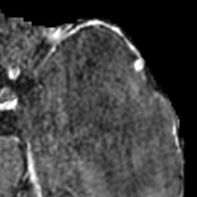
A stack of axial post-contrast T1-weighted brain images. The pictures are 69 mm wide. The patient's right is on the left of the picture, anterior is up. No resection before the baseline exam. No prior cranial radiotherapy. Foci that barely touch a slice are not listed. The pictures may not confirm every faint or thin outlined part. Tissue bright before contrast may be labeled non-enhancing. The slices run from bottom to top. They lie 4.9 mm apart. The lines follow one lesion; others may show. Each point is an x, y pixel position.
Slice 1: the lesion has no outline here.
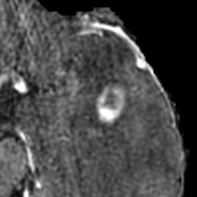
Slice 2: 15 × 11 mm, (111, 103).
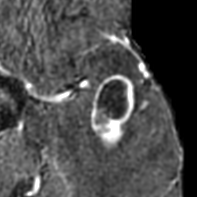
Slice 3: 27 × 16 mm, with a non-enhancing core, (114, 101).
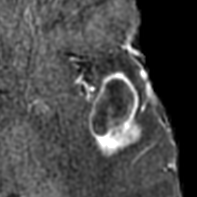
Slice 4: 31 × 21 mm, with a non-enhancing core, (112, 118).
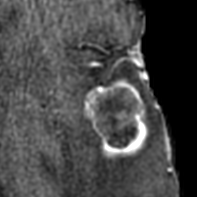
Slice 5: 28 × 22 mm, with a non-enhancing core, (117, 112).
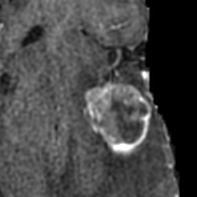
Slice 6: 28 × 22 mm, with a non-enhancing core, (118, 112).
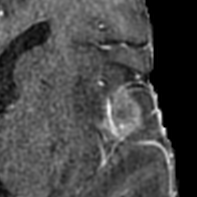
Slice 7: 19 × 16 mm, (123, 117).
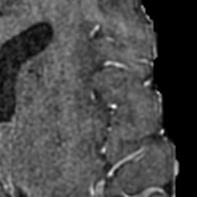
Slice 8: the lesion has no outline here.
Findings: The images show a ring-enhancing lesion in the left cerebral hemisphere. It measures 31 × 21 mm in the axial plane and 30 mm in total height, with a volume of 9.3 mL. About 37% of the lesion does not enhance.